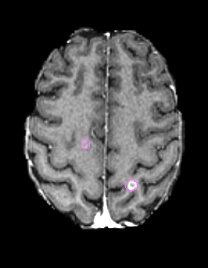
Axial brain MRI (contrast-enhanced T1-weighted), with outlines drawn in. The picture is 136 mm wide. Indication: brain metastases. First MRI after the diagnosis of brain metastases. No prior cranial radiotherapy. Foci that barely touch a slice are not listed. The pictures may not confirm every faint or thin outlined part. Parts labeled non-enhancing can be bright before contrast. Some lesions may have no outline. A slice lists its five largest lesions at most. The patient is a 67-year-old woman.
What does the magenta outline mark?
In the right frontoparietal region there is a faint lesion, 6 × 6 mm. A lesion, 8 × 7 mm, lies in the left frontoparietal region.